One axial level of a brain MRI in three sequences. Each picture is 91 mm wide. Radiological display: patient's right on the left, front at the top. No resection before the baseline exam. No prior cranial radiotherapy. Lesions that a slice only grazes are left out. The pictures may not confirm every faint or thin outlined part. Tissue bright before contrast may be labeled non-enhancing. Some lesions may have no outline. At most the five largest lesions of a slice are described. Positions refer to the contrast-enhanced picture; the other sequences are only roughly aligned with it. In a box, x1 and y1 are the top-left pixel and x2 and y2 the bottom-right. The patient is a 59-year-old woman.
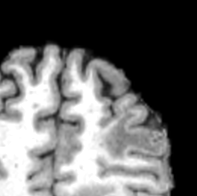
Pre-contrast T1-weighted image.
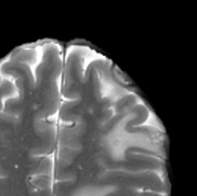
T2-weighted image.
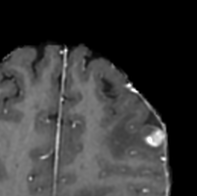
Post-contrast T1-weighted image.
A metastasis, 10 × 9 mm, lies in the left frontal lobe. Bright T2/FLAIR signal (edema) of 29 × 25 mm surrounds it. Location in the picture: box x1=144 y1=129 x2=165 y2=148.